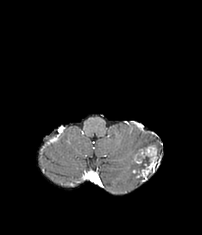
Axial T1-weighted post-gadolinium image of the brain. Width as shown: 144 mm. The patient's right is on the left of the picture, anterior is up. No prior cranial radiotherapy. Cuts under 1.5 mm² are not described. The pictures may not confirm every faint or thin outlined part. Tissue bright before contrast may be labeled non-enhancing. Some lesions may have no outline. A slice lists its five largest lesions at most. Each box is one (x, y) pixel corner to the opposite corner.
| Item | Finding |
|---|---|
| Lesion 1 | enhancing mass in the left cerebellar hemisphere, 28 × 17 mm, non-enhancing center; box (132, 144) to (159, 179) |